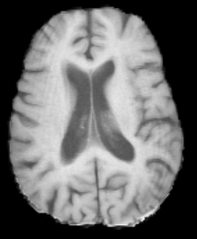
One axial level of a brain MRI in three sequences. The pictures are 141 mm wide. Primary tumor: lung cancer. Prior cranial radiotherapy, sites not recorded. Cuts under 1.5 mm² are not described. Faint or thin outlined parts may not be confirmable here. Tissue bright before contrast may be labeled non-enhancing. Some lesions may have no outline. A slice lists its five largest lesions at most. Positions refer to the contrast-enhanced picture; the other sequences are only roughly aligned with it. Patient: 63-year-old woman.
Pre-contrast T1-weighted image.
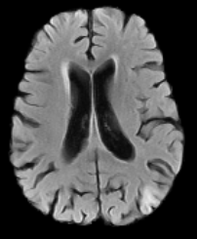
T2 FLAIR image.
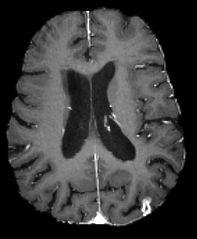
T1-weighted post-gadolinium image.
{"lesion 1": "metastasis in the left parieto-occipital region, 15 × 9 mm, non-enhancing center, edema 18 × 17 mm"}